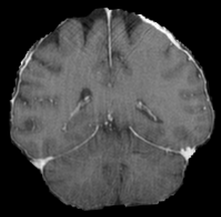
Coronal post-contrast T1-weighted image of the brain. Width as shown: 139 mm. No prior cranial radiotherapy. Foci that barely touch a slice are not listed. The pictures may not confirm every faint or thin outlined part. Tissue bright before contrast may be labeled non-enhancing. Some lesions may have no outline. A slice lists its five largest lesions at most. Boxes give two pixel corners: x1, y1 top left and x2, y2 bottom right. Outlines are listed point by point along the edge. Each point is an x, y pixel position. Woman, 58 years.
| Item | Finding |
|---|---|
| Outlined lesions | 2 |
| Lesion 1 | sheet-like enhancing lesion over the right parietal region, 10 mm from end to end in three parts; parts at box x1=21 y1=61 x2=24 y2=64 and box x1=24 y1=64 x2=28 y2=66 and box x1=25 y1=54 x2=31 y2=62 |
| Lesion 2 | sheet-like enhancing lesion over the left frontoparietal region, 32 mm long and up to 4 mm thick; outline 139,14 142,14 147,19 161,25 163,28 166,28 167,31 170,31 175,40 180,46 176,47 164,33 152,25 143,21 |